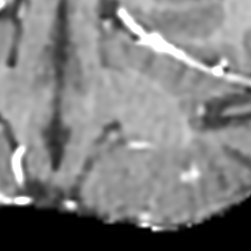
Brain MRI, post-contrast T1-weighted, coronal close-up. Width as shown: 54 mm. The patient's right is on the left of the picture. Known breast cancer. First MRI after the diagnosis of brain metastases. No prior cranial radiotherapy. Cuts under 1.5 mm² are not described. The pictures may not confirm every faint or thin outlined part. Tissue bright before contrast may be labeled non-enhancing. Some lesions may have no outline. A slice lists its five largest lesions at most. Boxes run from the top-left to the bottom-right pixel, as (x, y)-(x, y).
- A metastasis, 6 × 4 mm, lies in the left cerebellar hemisphere. In the picture: box (181, 159)-(201, 182).